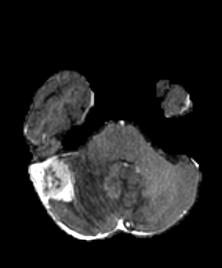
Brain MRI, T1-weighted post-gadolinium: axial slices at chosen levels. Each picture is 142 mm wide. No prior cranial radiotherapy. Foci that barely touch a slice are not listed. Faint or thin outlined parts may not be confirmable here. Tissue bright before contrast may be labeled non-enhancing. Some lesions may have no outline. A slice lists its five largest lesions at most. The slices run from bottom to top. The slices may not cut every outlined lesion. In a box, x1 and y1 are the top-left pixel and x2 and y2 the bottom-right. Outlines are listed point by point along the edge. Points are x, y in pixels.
Slice 1: Enhancing lesion near the tentorium on the right, 33 × 28 mm, outline 52,156 68,163 73,171 76,179 73,185 76,198 73,201 51,200 48,207 37,191 36,174 40,165.
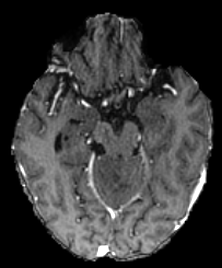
Slice 2: No metastasis recorded here.
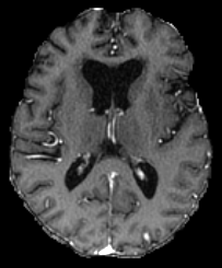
Slice 3: Enhancing metastasis in the left parieto-occipital region, 8 × 5 mm, outline 145,232 149,232 150,244 146,242 142,236 142,233.
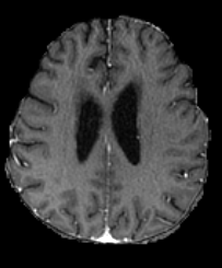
Slice 4: No metastasis recorded here.
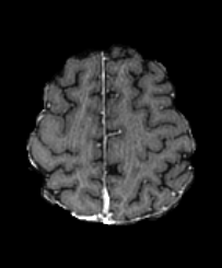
Slice 5: No metastasis is outlined at this level.
The exam shows two outlined metastases, 11 mL in all. The largest by volume lies near the tentorium on the right and measures 33 × 28 mm.